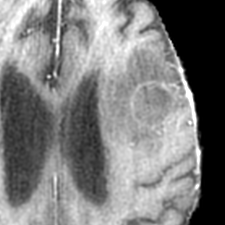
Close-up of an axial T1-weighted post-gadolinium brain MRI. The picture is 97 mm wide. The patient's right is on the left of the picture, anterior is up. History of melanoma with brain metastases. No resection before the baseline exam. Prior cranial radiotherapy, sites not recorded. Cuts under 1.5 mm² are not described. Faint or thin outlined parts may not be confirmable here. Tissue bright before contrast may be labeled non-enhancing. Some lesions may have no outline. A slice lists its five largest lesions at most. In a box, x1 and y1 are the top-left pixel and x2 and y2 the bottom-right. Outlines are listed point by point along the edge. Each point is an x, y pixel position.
- A plaque-like enhancing deposit, 54 mm from end to end in five parts, lies over the left frontal region. A rim of enhancement surrounds a non-enhancing core. Location in the picture: largest parts at box x1=129 y1=81 x2=177 y2=130 and outline 179,65 181,65 183,68 183,73 193,94 193,101 195,103 195,107 193,108 191,106 191,102 187,96 188,89 185,86 185,83 182,78 182,75 180,71 181,70 and outline 192,111 194,111 195,112 195,113 196,114 196,118 198,121 198,128 196,129 195,128 195,123 194,122 194,120 193,119 194,117 193,115 194,115 192,113.